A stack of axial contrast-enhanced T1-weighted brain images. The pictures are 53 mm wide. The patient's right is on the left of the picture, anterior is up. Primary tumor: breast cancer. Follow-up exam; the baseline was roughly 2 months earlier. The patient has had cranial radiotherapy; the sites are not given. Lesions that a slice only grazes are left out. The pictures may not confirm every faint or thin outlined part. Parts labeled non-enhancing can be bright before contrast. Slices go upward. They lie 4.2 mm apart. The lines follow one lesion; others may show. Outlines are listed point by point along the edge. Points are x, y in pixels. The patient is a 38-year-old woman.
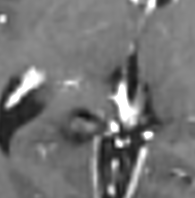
Slice 1: the lesion has no outline here.
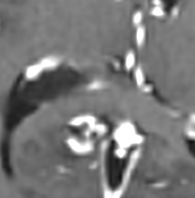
Slice 2: 28 × 15 mm in three parts, parts at outline 95,76 103,76 107,88 102,92 88,92 77,107 70,107 57,97 77,84 91,81 and outline 62,58 77,58 81,63 87,63 89,74 69,71 66,66 61,65 and outline 78,114 92,114 104,125 104,134 94,138 94,149 87,156 78,156 68,146 69,134 81,140 86,130 84,125 69,125 68,119.
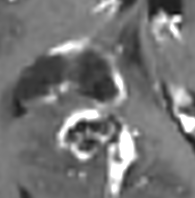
Slice 3: 33 × 24 mm, outline 85,39 91,45 100,45 112,52 115,64 127,82 128,95 121,108 107,117 115,127 112,139 97,150 95,157 80,161 69,151 56,147 55,130 60,125 60,116 51,107 44,107 38,97 64,76 70,76 79,85 79,94 86,99 109,99 114,95 112,77 107,73 104,60 94,51 86,51 78,58 65,58, with a gap at outline 81,122 105,122 107,124 106,132 88,134 95,139 94,146 88,150 79,149 79,141 84,138 81,132 69,141 71,129.
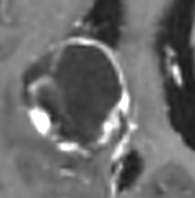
Slice 4: 33 mm long and up to 5 mm thick, outline 72,36 113,48 131,90 121,131 88,159 61,156 26,115 26,85 49,71 53,47, with a gap at outline 64,46 102,49 119,77 119,101 107,111 101,134 86,148 74,140 61,139 50,116 38,105 38,93 53,87 53,73.
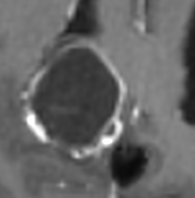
Slice 5: 33 mm long and up to 5 mm thick, outline 72,39 102,46 129,85 122,135 96,159 47,148 25,124 20,97 30,77, with a gap at outline 73,48 93,51 119,85 112,115 91,148 66,148 52,140 30,107 53,59.
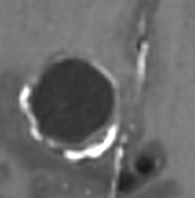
Slice 6: 31 mm long and up to 4 mm thick, outline 65,50 101,58 120,78 120,133 101,158 70,161 44,148 20,114 30,75, with a gap at outline 66,58 84,58 112,86 112,123 104,141 83,150 39,132 29,101 44,73.
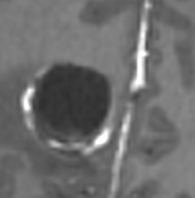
Slice 7: 28 × 26 mm in two parts, parts at outline 47,63 53,64 53,70 38,84 35,98 30,102 30,111 35,115 38,133 44,137 49,135 53,140 65,143 72,140 92,142 101,130 107,114 107,85 111,84 115,91 112,139 92,156 84,155 82,151 56,151 47,148 41,140 36,140 27,131 25,113 20,109 20,97 35,78 37,68 and outline 70,58 83,58 84,61 89,67 89,70 85,71 81,66 58,66 57,64 58,63 66,63.
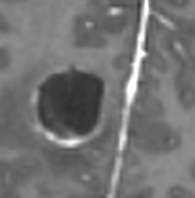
Slice 8: 24 mm long and up to 4 mm thick, faint, outline 54,66 68,66 70,73 46,78 43,88 38,91 38,120 59,135 83,135 96,123 96,117 102,109 102,85 107,85 107,116 102,134 86,143 83,148 57,148 30,126 30,90 35,86 37,78.
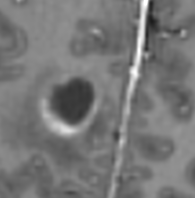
Slice 9: 19 mm long and up to 5 mm thick, outline 57,76 71,77 70,84 55,84 51,93 53,112 66,122 72,125 81,122 89,111 89,103 97,96 102,98 102,108 97,112 89,131 83,135 74,135 70,140 46,132 37,119 38,97 42,95 45,85.
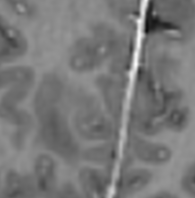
Slice 10: the lesion has no outline here.
The images show enhancing tissue at the cavity margin in the right cerebral hemisphere. It extends over 33 mm in the axial plane and 36 mm in height; volume 6.4 mL.